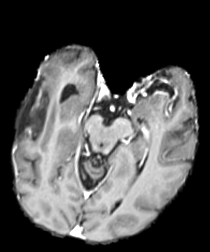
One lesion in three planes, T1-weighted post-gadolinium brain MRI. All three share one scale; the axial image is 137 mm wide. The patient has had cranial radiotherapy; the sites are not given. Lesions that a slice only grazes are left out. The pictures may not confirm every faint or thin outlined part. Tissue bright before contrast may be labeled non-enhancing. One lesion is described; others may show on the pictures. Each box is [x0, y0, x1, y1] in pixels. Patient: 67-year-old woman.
Axial: 12 mm long and up to 3 mm thick, box [35, 89, 42, 106].
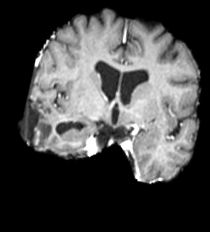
Coronal: 12 mm long and up to 4 mm thick, box [34, 127, 40, 146].
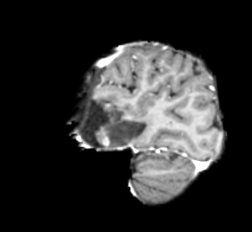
Sagittal: 14 × 7 mm, box [96, 127, 110, 146].
Findings: There is enhancing tissue at the cavity margin in the right temporal lobe. It extends over 12 mm in the axial plane and 13 mm in height; volume 0.18 mL.